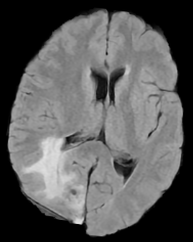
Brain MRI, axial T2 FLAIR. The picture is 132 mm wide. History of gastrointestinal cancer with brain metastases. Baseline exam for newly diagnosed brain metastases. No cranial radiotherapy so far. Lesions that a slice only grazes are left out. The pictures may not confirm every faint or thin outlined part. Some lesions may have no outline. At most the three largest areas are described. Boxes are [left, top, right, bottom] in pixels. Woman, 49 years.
Bright signal of 52 × 36 mm borders the surgical cavity near the tentorium on the right. Extent of the bright signal: box [22, 136, 83, 208].